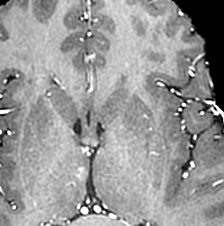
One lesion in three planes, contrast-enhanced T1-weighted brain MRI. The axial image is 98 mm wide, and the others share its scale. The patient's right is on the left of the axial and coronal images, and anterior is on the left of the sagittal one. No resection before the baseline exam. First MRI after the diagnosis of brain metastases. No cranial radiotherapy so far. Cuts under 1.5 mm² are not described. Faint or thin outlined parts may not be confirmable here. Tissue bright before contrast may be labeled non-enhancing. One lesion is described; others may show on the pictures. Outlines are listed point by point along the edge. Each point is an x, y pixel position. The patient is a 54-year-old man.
Axial: 7 × 5 mm, outline (80, 166) (84, 166) (85, 169) (87, 171) (87, 174) (84, 174) (83, 175) (85, 178) (83, 181) (80, 181) (76, 178) (76, 175) (79, 172) (77, 169).
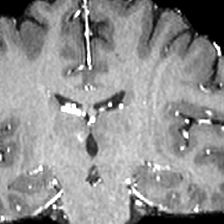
Coronal: 6 × 5 mm, outline (78, 131) (84, 131) (82, 135) (87, 136) (83, 144) (79, 144) (76, 138).
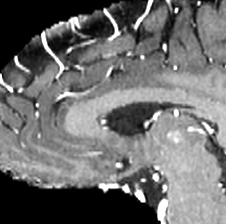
Sagittal: 8 × 6 mm, outline (172, 130) (180, 131) (181, 135) (177, 137) (183, 139) (177, 144) (166, 138) (166, 134).
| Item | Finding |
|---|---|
| Lesion | metastasis near the midline |
| Size | 7 × 5 mm axial, 6 mm high, 0.07 mL |